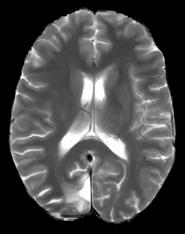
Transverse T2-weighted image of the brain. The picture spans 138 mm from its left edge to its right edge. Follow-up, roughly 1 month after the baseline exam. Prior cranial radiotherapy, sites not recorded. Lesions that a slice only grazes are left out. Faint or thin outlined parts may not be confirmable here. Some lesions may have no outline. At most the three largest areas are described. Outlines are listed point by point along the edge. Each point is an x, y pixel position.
Findings: The surgical cavity in the right parieto-occipital region is bordered by 31 × 24 mm of bright signal, edema or treatment change. Extent of the bright signal: outline 82,173 86,173 87,177 78,192 78,195 80,198 87,201 88,208 85,213 74,213 71,208 67,208 65,205 61,184 66,183 76,186 77,180.
Impression: Perilesional edema or treatment change.